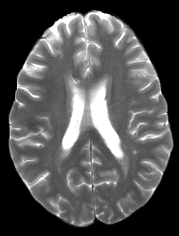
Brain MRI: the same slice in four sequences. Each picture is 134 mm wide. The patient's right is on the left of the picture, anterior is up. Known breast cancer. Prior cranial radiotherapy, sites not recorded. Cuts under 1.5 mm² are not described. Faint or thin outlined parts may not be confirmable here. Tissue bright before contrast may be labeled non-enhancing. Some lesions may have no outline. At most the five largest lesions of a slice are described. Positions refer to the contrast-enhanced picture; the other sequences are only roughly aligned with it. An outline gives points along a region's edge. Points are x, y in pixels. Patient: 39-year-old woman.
T2-weighted image.
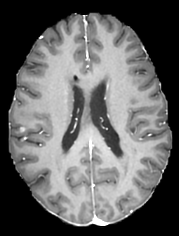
Contrast-enhanced T1-weighted image.
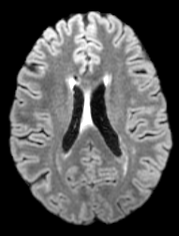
FLAIR image.
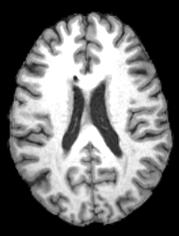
Pre-contrast T1-weighted image.
{"lesion 1": "metastasis in the right parietal lobe, 6 × 5 mm; outline 21,126 24,126 26,128 26,131 23,133 20,132"}